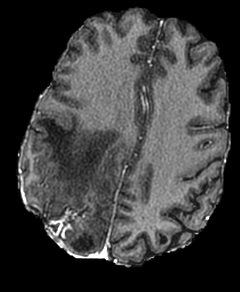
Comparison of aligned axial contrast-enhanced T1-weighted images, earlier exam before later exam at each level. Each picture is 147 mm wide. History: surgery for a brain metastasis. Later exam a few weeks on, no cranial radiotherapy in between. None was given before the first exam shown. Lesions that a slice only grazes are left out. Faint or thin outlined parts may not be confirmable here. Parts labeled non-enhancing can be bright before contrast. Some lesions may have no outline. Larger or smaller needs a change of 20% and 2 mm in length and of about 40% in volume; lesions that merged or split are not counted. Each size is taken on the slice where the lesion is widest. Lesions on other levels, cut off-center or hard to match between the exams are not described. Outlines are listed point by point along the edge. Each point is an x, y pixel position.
Level 1, earlier: enhancing tissue at the cavity margin in the right parietal lobe, 35 mm, parts at outline 87,194 88,200 93,203 95,210 88,207 81,212 77,215 81,217 80,223 75,222 70,216 69,218 70,220 64,224 64,226 65,227 71,223 74,231 73,232 69,229 65,233 66,238 63,239 63,232 59,225 51,223 50,220 61,219 64,216 67,208 73,210 74,213 79,210 85,204 83,200 and outline 85,211 87,211 87,214 86,216 82,218 82,214 and outline 91,193 93,194 93,196 91,196.
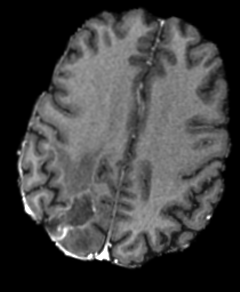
Level 1, later: the enhancing tissue at the cavity margin in the right parietal lobe has a volume of 1.5 mL, previously 2.4 mL, largest parts at outline 68,205 71,205 72,207 71,210 60,210 55,212 57,207 65,207 and outline 59,225 69,225 74,227 74,230 71,231 65,239 57,240 59,235 57,227 and outline 83,225 86,225 86,227 85,228 80,228 79,226 82,226.
Outlined metastases on the whole exam apart from tissue at the site of surgery: none earlier, none now. Their total volume went from 0 to 0 mL.